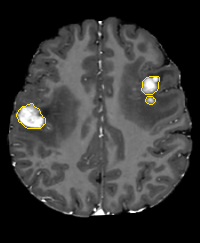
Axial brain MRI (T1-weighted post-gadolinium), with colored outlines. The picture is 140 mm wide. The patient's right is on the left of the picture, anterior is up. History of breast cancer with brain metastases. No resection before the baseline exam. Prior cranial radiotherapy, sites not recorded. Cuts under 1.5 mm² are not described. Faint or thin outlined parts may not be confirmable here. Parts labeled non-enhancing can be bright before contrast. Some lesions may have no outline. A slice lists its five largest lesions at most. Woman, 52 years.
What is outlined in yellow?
There is an enhancing metastasis in the right frontoparietal region, measuring 21 × 17 mm. An enhancing metastasis in the left frontal lobe measures 20 × 13 mm in two parts.